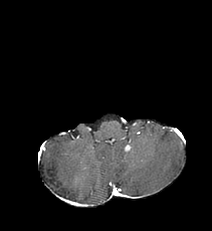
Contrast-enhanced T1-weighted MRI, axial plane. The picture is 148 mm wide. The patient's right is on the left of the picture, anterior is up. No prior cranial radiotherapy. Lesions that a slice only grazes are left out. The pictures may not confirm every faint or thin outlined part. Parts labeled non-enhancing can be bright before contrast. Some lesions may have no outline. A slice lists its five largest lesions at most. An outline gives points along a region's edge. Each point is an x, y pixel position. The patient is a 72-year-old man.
In the left cerebellar hemisphere there is an enhancing nodule, 6 × 5 mm. In the picture: outline 126,144 133,147 128,154 123,152.